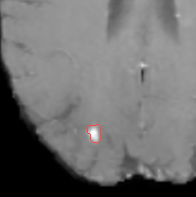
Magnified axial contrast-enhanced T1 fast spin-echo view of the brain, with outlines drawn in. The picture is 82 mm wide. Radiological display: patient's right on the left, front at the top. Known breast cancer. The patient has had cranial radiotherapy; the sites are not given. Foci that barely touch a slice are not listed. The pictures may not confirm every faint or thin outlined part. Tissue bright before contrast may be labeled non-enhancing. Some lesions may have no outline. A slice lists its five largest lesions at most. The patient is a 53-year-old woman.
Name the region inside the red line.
There is a metastasis in the right parieto-occipital region, measuring 8 × 6 mm.